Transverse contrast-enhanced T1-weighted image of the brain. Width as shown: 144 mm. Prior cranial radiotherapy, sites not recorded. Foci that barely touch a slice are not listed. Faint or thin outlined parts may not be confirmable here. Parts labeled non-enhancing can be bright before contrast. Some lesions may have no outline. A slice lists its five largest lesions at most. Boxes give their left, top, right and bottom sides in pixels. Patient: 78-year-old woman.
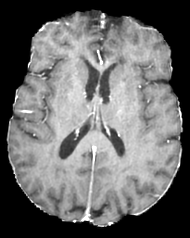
An enhancing lesion, 2 mm, lies near the midline. Position: box left=86, top=105, right=89, bottom=108.